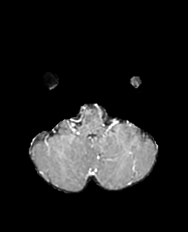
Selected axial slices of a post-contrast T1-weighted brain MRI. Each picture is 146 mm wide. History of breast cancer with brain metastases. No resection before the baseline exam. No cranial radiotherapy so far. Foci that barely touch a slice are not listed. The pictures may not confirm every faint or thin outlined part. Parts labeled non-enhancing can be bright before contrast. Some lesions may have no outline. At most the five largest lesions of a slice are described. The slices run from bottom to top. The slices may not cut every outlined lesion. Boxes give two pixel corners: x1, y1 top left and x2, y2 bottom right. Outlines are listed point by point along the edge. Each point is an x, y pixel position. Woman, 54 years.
Slice 1: Metastasis in the left cerebellar hemisphere, 4 mm.
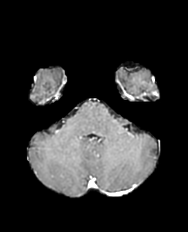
Slice 2: Lesion in the right cerebellar hemisphere, 3 mm, box x1=50 y1=175 x2=54 y2=178.
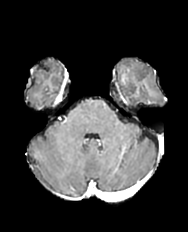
Slice 3: Lesion in the right cerebellar hemisphere, 4 mm, box x1=60 y1=157 x2=65 y2=161.
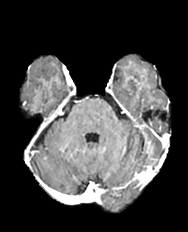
Slice 4: Enhancing metastasis in the right cerebellar hemisphere, 5 mm.
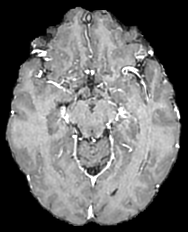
Slice 5: No metastasis recorded here.
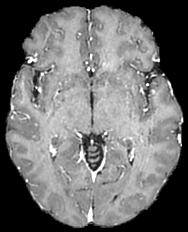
Slice 6: Metastasis in the left frontotemporal region, 6 × 4 mm.
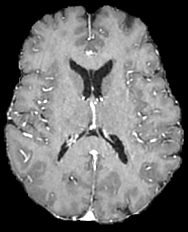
Slice 7: No metastasis recorded here.
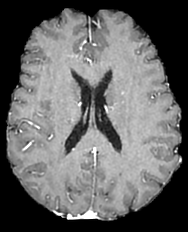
Slice 8: Enhancing metastasis in the left cerebral hemisphere, 3 mm.
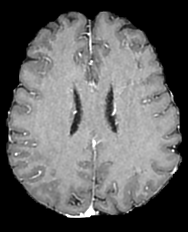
Slice 9: No metastasis is outlined at this level.
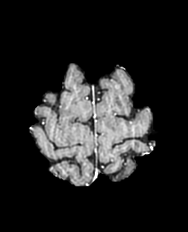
Slice 10: No metastasis recorded here.
Number of metastases: six; total tumor volume 0.12 mL. The largest by volume lies in the left frontotemporal region and measures 6 × 4 mm. Two lie above the tentorium and four below it.